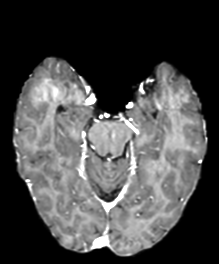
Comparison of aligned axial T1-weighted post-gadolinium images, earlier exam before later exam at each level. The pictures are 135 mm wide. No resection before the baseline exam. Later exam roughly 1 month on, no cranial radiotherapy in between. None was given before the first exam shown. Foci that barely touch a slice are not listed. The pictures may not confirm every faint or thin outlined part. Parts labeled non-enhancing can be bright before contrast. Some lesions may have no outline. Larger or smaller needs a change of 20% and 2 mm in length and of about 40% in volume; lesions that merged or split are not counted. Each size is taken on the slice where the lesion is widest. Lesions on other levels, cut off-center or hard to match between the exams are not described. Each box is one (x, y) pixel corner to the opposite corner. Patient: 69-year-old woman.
Level 1, earlier: lesion near the tentorium on the right, 3 mm, box (75, 234) to (78, 238).
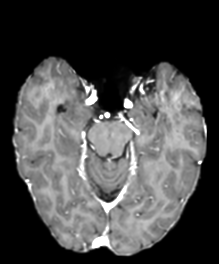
Level 1, later: the lesion near the tentorium on the right measures 2 mm against 3 mm before (volume 0.007 to 0.004 mL), box (76, 235) to (79, 238).
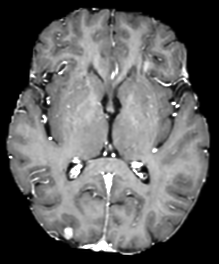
Level 2, earlier: lesion in the right parieto-occipital region, 10 mm.
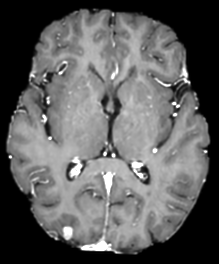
Level 2, later: the lesion in the right parieto-occipital region measures 10 mm against 10 mm before (volume 0.21 to 0.26 mL).
Outlined metastases on the whole exam: two earlier, two now. Their volume is 0.27 mL, previously 0.22 mL.